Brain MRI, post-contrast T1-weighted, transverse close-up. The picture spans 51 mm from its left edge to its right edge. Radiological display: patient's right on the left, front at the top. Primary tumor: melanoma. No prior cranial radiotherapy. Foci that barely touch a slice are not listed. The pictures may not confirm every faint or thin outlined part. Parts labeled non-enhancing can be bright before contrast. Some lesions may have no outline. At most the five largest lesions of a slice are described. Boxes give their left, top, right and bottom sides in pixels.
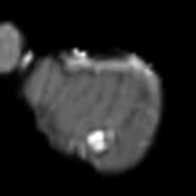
{"lesion 1": "metastatic lesion in the left cerebellar hemisphere, 10 × 8 mm, with a part labeled non-enhancing; box left=80, top=128, right=115, bottom=160"}